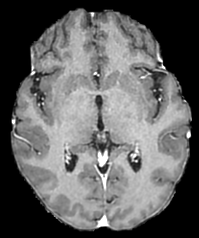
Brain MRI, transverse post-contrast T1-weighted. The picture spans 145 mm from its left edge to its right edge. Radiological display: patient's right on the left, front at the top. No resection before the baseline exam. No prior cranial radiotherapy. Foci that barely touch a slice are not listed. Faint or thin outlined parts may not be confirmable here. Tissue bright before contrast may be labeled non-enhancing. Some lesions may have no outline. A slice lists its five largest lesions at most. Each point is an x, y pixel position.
- There is a sheet-like enhancing lesion over the right parieto-occipital region, measuring 34 mm from end to end in four parts. It barely stands out from the surrounding brain here. Position: largest parts at (39, 195) and (47, 206) and (63, 219).
- A thin, surface-based enhancing metastasis, 32 mm from end to end in five parts, lies over the left parieto-occipital region. It is faint on this slice. In the picture: largest parts at (160, 206) and (164, 206) and (170, 191).
- A faint lesion, 5 mm, lies in the left cerebral hemisphere. Location in the picture: (180, 174).
- In the left temporal lobe there is a poorly enhancing lesion, 6 × 2 mm. Position: (184, 161).